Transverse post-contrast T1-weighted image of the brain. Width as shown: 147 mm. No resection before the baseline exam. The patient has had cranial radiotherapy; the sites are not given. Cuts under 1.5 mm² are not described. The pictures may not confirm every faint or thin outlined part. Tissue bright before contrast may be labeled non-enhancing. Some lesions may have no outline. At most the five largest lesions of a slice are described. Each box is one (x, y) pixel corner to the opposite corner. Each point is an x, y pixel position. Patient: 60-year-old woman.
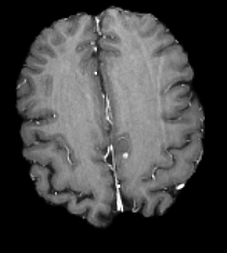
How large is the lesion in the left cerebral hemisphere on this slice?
About 5 mm.
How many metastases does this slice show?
One: 5 mm in the left cerebral hemisphere.
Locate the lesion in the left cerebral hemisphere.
Box (123, 152) to (129, 159).